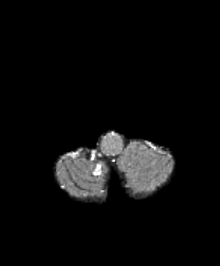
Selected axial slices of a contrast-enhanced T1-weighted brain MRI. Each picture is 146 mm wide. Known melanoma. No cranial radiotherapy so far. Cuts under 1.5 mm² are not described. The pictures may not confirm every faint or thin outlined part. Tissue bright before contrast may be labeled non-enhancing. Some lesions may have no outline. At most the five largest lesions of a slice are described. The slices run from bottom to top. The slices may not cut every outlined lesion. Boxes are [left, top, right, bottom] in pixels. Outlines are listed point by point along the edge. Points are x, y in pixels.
Slice 1: Metastasis in the right cerebellar hemisphere, 9 × 6 mm; thin, surface-based enhancing metastasis over the brainstem, 4 mm.
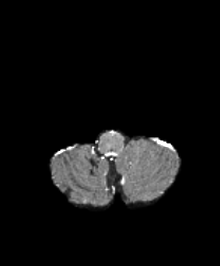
Slice 2: Metastatic lesion in the posterior fossa, near the midline, 9 × 4 mm; sheet-like enhancing lesion over the brainstem, 5 × 3 mm; enhancing nodule in the cerebellum near the midline, 7 × 4 mm.
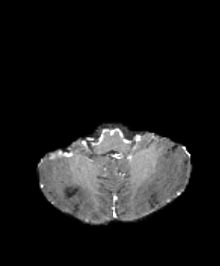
Slice 3: Thin, surface-based enhancing metastasis over the right cerebellar hemisphere, 16 mm from end to end in three parts; thin, surface-based enhancing metastasis over the brainstem, 24 mm from end to end in three parts.
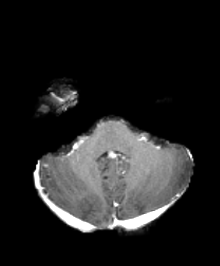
Slice 4: Enhancing lesion in the right cerebellar hemisphere, 2 mm; faint lesion in the right cerebellar hemisphere, 2 mm, box [60, 158, 63, 161]; thin, surface-based enhancing metastasis over the right cerebellar hemisphere, 22 mm long and up to 4 mm thick; enhancing lesion near the midline, 7 × 6 mm.
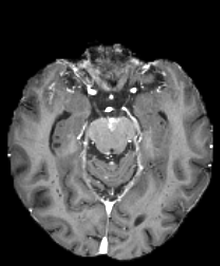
Slice 5: Metastatic lesion in the right temporal lobe, 16 × 5 mm; enhancing metastasis in the posterior fossa, near the midline, 2 mm; metastasis near the midline, 9 × 7 mm; lesion in the cerebellum near the midline, 2 mm, box [119, 179, 122, 182]; lesion in the left temporo-insular region, 3 mm, box [174, 94, 176, 98].
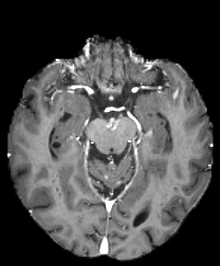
Slice 6: Thin, surface-based enhancing metastasis over the right frontotemporal region, 3 mm, box [44, 97, 48, 101]; poorly enhancing lesion in the right temporal lobe, 9 × 2 mm in two parts, parts at outline 48,86 50,86 49,88 48,91 46,91 47,89 and box [52, 81, 56, 85]; enhancing lesion in the posterior fossa, near the midline, 3 mm; enhancing metastasis near the midline, 10 × 9 mm; enhancing lesion in the left temporo-insular region, 10 × 5 mm (seven outlined lesions in all).
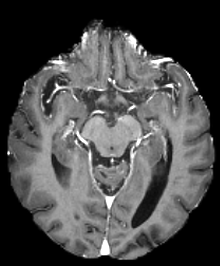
Slice 7: Thin, surface-based enhancing metastasis over the right frontotemporal region, 36 mm from end to end in three parts; enhancing metastasis in the posterior fossa, near the midline, 18 × 10 mm in four parts; lesion near the midline, 2 mm, box [98, 169, 101, 171]; enhancing nodule in the cerebellum near the midline, 2 mm; enhancing lesion in the left temporo-insular region, 35 × 9 mm in three parts (six outlined lesions in all).
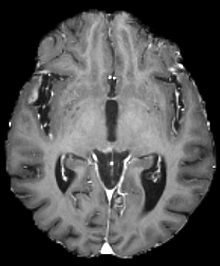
Slice 8: Plaque-like enhancing deposit over the right frontotemporal region, 42 mm from end to end in two parts; poorly enhancing lesion in the left temporo-insular region, 46 × 7 mm in two parts, parts at outline 176,137 176,139 173,142 171,141 171,138 173,139 and outline 179,73 185,73 185,76 181,77 180,78 180,79 181,81 179,81 178,79 176,78 176,76 177,76.
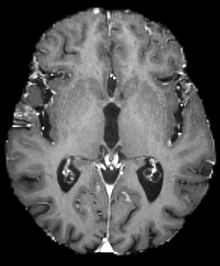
Slice 9: Lesion in the right temporal lobe, 9 × 4 mm, outline 17,155 20,155 20,157 18,158 16,161 8,161 7,160 8,157 16,157; plaque-like enhancing deposit over the right frontotemporal region, 16 × 11 mm; plaque-like enhancing deposit over the right frontotemporal region, 11 mm from end to end in two parts; enhancing lesion at the surface of the right frontal lobe, 5 × 5 mm; metastasis in the left parieto-occipital region, 8 × 5 mm (eight outlined lesions in all).
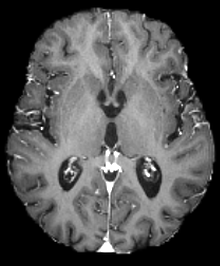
Slice 10: Enhancing lesion in the right temporal lobe, 10 × 3 mm; sheet-like enhancing lesion over the right frontotemporal region, 11 mm from end to end in two parts; metastasis in the left parieto-occipital region, 4 mm; enhancing metastasis in the left frontotemporal region, 13 × 4 mm; lesion in the left temporal lobe, 5 × 2 mm, outline 197,145 201,145 197,150 194,150 194,148 195,148 197,146 (seven outlined lesions in all).
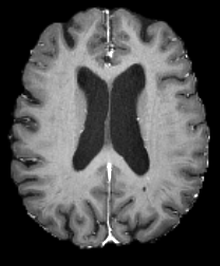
Slice 11: Enhancing nodule in the paramedian frontal region, 7 × 5 mm; enhancing nodule in the left frontal lobe, 3 mm.
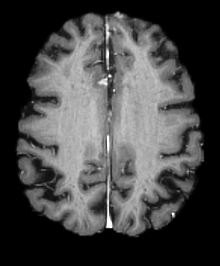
Slice 12: Enhancing metastasis in the paramedian frontal region, 8 × 7 mm; metastasis in the left frontal lobe, 7 × 3 mm; faint lesion in the paramedian frontal region, 3 mm, box [113, 27, 116, 31].
Outlined metastases on these slices: 31. The largest by volume, 42 × 12 mm, is over the right frontotemporal region.